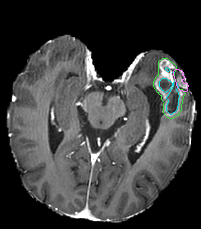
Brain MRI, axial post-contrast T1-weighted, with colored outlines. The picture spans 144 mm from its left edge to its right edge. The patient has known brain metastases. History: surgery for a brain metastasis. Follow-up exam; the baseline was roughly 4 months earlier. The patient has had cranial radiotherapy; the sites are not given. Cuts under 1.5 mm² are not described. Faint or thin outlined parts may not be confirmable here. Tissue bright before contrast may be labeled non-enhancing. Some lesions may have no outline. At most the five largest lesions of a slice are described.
Green: tumor; cyan: non-enhancing core; magenta: surgical cavity.
A resection cavity of 17 × 9 mm lies in the left temporal lobe. In the left temporal lobe there is enhancing tissue at the cavity margin, 43 mm long and up to 14 mm thick. It is partly non-enhancing.